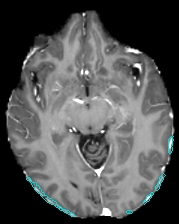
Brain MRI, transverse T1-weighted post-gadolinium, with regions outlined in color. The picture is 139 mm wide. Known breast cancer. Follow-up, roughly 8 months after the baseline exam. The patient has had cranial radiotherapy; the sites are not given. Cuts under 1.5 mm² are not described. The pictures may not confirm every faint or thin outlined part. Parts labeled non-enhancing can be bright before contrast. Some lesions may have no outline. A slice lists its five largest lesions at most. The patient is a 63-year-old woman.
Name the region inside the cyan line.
A plaque-like enhancing deposit over the right cerebral hemisphere measures 46 mm from end to end in three parts. A sheet-like enhancing lesion over the left cerebral hemisphere measures 69 mm from end to end in four parts.